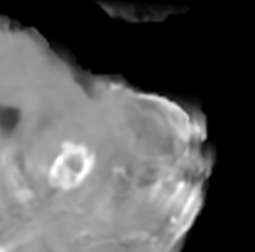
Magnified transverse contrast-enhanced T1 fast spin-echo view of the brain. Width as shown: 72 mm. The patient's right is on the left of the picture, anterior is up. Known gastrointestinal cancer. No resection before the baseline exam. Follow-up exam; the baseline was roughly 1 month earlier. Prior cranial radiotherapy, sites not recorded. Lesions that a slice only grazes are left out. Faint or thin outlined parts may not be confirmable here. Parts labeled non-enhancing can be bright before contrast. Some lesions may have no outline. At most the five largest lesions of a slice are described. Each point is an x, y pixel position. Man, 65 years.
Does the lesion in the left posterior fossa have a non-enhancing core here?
No non-enhancing core is outlined in it.
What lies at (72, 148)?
Enhancement along the surgical cavity in the left posterior fossa measures 16 mm long and up to 4 mm thick.